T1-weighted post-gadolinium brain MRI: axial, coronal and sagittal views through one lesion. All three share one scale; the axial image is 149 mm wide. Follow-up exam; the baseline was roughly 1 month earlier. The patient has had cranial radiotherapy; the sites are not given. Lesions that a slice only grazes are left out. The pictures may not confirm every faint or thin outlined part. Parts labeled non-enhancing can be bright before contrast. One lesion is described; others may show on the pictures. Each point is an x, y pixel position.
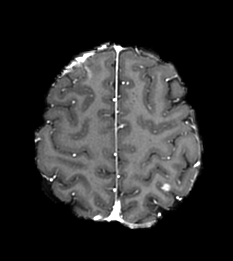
Axial: 8 × 8 mm, (166, 188).
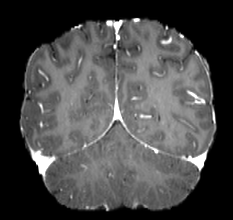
Coronal: 9 × 6 mm, (163, 41).
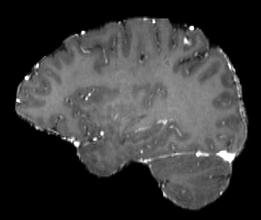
Sagittal: 8 × 6 mm, (186, 41).
{"lesion": "metastasis in the left parietal lobe", "size": "8 × 8 mm axial, 7 mm high, 0.14 mL"}